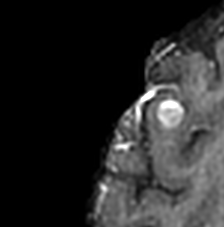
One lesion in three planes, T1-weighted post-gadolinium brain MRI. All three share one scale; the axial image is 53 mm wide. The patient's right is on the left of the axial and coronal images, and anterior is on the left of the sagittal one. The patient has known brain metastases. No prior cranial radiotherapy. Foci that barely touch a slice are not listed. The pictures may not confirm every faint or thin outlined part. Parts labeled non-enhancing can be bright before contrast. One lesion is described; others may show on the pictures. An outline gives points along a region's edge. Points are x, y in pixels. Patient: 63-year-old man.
Axial: 8 × 7 mm, outline 167,97 175,98 184,108 184,119 176,130 165,129 154,117 154,104.
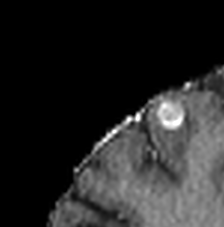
Coronal: 8 × 7 mm, outline 164,100 184,105 184,122 179,130 164,130 154,117 157,104.
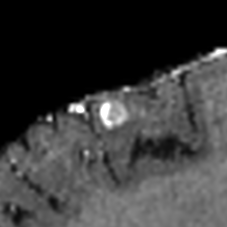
Sagittal: 8 × 8 mm, outline 105,100 120,100 130,114 117,130 105,130 97,119 97,105.
{"lesion": "metastasis in the right frontal lobe", "size": "8 × 7 mm axial, 7 mm high, 0.19 mL"}